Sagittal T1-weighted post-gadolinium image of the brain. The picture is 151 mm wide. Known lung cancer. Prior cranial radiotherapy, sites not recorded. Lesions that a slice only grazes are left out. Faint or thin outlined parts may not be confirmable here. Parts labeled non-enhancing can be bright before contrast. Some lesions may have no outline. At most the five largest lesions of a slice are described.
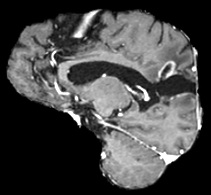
There is a surgical cavity in the right parieto-occipital region, 34 × 30 mm on this slice. Enhancing tissue at the cavity margin, 28 × 24 mm in three parts, lies in the right parietal lobe.